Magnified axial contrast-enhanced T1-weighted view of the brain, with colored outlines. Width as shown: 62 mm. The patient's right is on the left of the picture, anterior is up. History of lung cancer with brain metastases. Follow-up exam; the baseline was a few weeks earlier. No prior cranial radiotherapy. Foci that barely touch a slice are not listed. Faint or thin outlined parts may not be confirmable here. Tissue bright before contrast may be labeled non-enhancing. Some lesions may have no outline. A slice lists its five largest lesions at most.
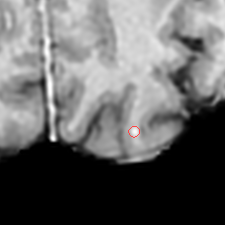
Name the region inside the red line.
In the left parietal lobe there is an enhancing lesion, 3 mm.